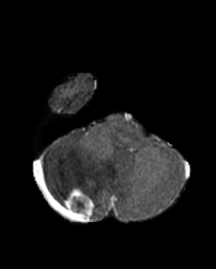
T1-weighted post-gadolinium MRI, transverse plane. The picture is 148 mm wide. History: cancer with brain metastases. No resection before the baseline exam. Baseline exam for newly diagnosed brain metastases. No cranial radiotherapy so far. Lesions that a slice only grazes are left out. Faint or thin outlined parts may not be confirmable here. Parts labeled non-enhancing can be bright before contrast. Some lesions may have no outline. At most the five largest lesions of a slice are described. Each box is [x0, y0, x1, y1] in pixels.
There is an enhancing metastasis in the right cerebellar hemisphere, measuring 23 × 20 mm. It is ring-enhancing. In the picture: box [64, 188, 95, 219].